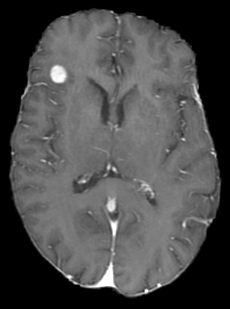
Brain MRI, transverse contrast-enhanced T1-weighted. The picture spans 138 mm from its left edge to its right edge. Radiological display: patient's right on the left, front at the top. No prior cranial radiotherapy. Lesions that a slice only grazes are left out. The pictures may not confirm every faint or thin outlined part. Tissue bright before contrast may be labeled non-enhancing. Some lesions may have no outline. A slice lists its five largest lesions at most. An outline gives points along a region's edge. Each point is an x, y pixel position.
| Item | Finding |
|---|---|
| Lesion 1 | enhancing metastasis in the right frontal lobe, 14 × 12 mm, small non-enhancing parts; outline 54,64 62,64 66,67 69,73 66,84 54,84 51,81 49,69 |